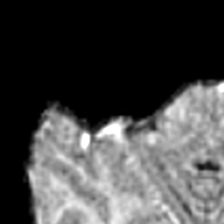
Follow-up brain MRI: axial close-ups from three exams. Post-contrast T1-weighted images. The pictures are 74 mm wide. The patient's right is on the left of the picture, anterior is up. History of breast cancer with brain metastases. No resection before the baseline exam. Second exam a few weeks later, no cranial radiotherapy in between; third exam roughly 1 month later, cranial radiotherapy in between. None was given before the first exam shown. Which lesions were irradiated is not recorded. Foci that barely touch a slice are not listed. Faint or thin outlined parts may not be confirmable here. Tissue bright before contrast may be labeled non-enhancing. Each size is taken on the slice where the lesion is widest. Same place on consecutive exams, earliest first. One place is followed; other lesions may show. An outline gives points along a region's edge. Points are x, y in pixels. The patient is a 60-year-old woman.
First exam: 6 × 4 mm, 0.05 mL, outline 150,129 156,132 156,142 153,145 146,144.
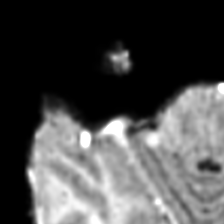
Second exam: 5 × 5 mm, 0.08 mL, outline 149,134 158,136 158,146 155,149 149,149 143,142.
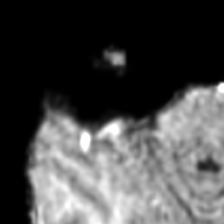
Third exam: no lesion outlined at this place.
The images follow a lesion in the right cerebellar hemisphere. On the second exam, it measures 5 mm against 6 mm before (volume 0.05 to 0.08 mL). On the third exam, it is not outlined any more (5 mm before).